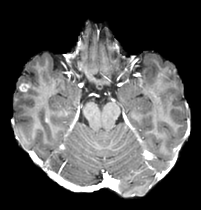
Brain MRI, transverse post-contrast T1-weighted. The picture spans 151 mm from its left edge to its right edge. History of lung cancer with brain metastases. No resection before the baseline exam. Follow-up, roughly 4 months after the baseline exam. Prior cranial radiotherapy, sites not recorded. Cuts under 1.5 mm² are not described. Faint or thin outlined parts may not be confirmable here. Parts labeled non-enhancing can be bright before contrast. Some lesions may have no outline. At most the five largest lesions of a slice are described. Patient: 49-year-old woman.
Two metastases lie at this level. A metastasis in the right temporal lobe measures 9 × 8 mm. In the right temporal lobe there is an enhancing lesion, 4 mm.